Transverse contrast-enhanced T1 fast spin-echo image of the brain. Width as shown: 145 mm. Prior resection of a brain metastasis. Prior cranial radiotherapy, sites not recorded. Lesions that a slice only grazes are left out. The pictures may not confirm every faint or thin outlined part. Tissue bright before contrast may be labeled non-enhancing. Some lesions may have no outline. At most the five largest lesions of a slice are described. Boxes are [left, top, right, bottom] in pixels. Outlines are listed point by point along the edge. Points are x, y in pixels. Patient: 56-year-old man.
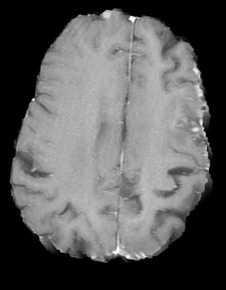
There is a surgical cavity in the left frontal lobe, 16 × 11 mm on this slice. Position: outline 201,115 204,116 204,121 200,130 196,128 191,131 189,129 187,132 183,131 183,127 186,127 195,123 188,122 187,117 196,118. Postoperative cavity in the left frontal lobe, 6 × 4 mm. Position: outline 197,138 199,138 201,140 201,146 199,145 197,145 196,144 195,144 195,140. A poorly enhancing lesion in the right parietal lobe measures 3 mm. Position: box [75, 235, 79, 240]. In the right frontal region there is a lesion, 8 × 7 mm. It has a part labeled non-enhancing. Location in the picture: outline 109,9 113,9 115,12 113,19 108,19 104,15 104,11. Enhancement along the surgical cavity, 2 mm, lies in the left frontal lobe. Its enhancement is faint at this level. In the picture: box [192, 121, 195, 124].